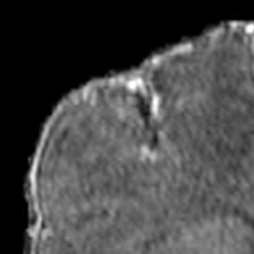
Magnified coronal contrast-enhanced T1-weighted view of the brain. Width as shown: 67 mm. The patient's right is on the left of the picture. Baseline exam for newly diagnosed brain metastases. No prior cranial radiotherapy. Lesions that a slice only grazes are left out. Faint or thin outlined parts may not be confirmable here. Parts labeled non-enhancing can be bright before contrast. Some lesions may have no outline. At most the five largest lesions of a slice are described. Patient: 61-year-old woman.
There is a surgical cavity in the right frontal lobe, 28 × 16 mm on this slice. Enhancing tissue at the cavity margin in the right frontal lobe measures 13 mm long and up to 4 mm thick.